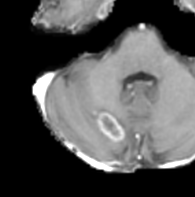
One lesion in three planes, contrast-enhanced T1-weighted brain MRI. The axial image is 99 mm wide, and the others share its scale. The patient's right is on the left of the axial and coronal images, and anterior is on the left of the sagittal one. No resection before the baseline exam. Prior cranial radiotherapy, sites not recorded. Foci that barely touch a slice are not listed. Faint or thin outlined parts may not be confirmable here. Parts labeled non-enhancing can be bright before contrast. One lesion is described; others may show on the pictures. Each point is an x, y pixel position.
Axial: 18 × 11 mm, (109, 126).
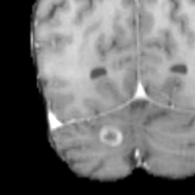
Coronal: 14 × 10 mm, (108, 134).
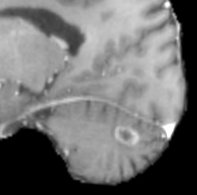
Sagittal: 14 × 10 mm, (125, 134).
Findings: There is a metastatic lesion in the right cerebellar hemisphere. It measures 18 × 11 mm in the axial plane and 12 mm in total height, with a volume of 1.0 mL. The non-enhancing core makes up 22% of its volume.